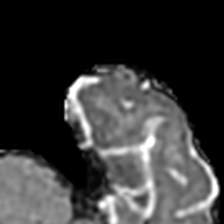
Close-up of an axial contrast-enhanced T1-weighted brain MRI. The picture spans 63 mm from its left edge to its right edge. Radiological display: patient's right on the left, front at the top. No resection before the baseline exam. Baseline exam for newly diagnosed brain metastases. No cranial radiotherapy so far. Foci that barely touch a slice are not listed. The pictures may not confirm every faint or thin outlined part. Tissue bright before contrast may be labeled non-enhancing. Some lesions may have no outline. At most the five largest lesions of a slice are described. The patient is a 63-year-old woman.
There is a thin, surface-based enhancing metastasis over the left cerebral hemisphere, measuring 54 mm from end to end in seven parts in the part shown.